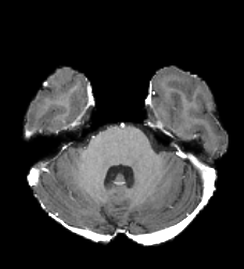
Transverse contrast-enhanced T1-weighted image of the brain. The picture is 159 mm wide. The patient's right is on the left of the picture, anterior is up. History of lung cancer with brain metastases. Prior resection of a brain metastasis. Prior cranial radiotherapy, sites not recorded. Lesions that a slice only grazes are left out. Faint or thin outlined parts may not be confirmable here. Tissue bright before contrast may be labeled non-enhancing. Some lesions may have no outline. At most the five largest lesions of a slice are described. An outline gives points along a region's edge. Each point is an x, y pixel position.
A resection cavity of 15 × 6 mm lies in the right cerebellar hemisphere. Position: outline 101,207 105,207 104,210 105,213 108,215 109,219 110,217 115,219 115,226 108,225 107,221 105,220 105,217 104,216 101,217 100,215.